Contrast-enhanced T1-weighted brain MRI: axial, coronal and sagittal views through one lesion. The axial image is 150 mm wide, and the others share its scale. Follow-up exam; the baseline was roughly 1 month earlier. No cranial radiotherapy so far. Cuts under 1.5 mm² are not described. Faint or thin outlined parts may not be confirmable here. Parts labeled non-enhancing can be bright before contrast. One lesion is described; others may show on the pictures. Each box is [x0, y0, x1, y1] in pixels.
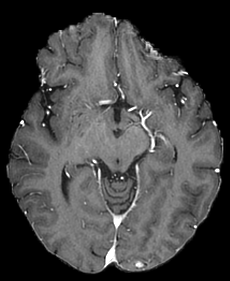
Axial: 12 × 9 mm, box [132, 255, 149, 268].
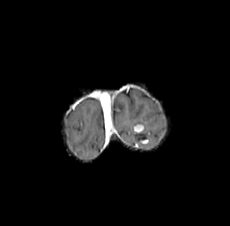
Coronal: 19 × 10 mm, box [133, 117, 149, 146].
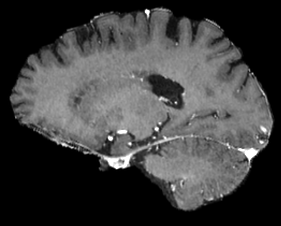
Sagittal: 18 × 8 mm, box [254, 119, 267, 146].
There is a metastasis in the left occipital lobe. Overall size: 12 × 9 mm axially, 20 mm craniocaudally; volume 0.61 mL. The part labeled non-enhancing makes up 95% of its volume.